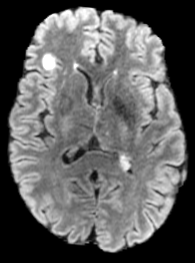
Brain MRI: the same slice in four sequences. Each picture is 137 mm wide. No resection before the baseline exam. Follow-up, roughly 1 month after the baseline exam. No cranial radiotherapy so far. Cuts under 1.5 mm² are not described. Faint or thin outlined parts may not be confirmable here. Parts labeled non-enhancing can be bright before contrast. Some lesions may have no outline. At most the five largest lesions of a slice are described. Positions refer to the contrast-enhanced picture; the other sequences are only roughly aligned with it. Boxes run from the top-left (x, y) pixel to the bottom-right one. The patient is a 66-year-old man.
FLAIR image.
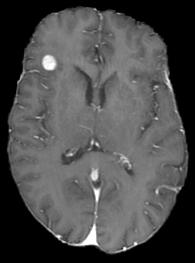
Contrast-enhanced T1-weighted image.
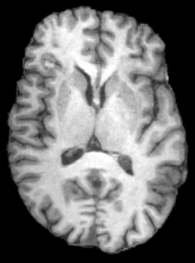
Pre-contrast T1-weighted image.
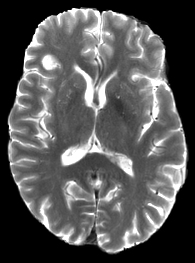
T2-weighted image.
An enhancing metastasis, 14 × 12 mm, lies in the right frontal lobe. A small part of it does not enhance. In the picture: box (41, 54) to (58, 71).